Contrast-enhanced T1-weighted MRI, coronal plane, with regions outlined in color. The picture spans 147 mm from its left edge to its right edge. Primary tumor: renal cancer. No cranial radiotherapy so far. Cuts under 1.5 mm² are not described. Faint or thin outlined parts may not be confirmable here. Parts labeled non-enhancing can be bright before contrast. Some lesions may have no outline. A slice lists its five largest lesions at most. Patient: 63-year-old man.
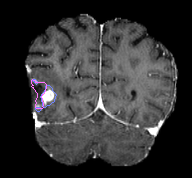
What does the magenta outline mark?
A resection cavity of 23 × 13 mm lies in the right cerebral hemisphere.
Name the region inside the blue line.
There is enhancing tissue at the cavity margin in the right cerebral hemisphere, measuring 24 × 17 mm in three parts.